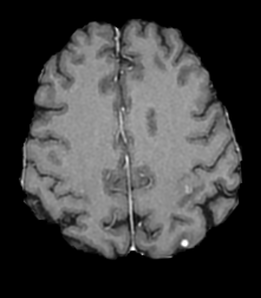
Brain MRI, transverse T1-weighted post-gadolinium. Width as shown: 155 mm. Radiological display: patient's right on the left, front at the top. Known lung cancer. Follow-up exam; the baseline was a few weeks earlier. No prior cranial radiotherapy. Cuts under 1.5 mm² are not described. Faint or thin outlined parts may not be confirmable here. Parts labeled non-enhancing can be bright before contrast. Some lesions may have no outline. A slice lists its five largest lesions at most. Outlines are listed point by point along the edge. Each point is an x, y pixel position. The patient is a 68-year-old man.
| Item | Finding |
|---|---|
| Lesion 1 | enhancing lesion in the left parietal lobe, 6 × 6 mm; outline (182, 239) (188, 239) (188, 247) (181, 246) |
| Lesion 2 | lesion in the left frontoparietal region, 6 × 6 mm, faint; outline (186, 184) (192, 185) (194, 188) (191, 194) (184, 193) (184, 186) |